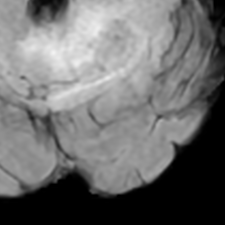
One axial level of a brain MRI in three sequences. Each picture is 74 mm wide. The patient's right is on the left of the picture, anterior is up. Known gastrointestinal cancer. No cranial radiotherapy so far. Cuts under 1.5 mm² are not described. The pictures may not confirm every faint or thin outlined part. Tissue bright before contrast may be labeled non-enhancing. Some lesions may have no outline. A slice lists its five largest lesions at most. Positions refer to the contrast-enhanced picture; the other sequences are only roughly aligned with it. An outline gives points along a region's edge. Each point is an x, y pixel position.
T2 FLAIR image.
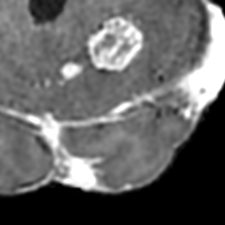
Post-contrast T1-weighted image.
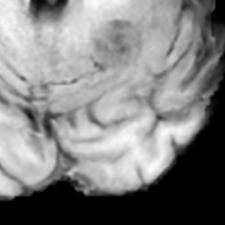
Pre-contrast T1-weighted image.
{"lesion 1": "enhancing lesion in the left medial cerebellum, 9 × 6 mm, edema 54 × 37 mm; outline 67,60 84,65 82,73 68,82 56,73", "lesion 2": "enhancing lesion in the left posterior fossa, 20 × 16 mm, partly non-enhancing, shared edema; outline 113,16 126,17 143,32 143,50 121,72 94,68 89,56 89,37"}